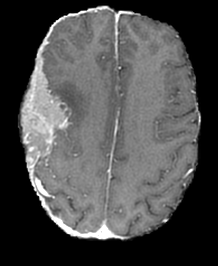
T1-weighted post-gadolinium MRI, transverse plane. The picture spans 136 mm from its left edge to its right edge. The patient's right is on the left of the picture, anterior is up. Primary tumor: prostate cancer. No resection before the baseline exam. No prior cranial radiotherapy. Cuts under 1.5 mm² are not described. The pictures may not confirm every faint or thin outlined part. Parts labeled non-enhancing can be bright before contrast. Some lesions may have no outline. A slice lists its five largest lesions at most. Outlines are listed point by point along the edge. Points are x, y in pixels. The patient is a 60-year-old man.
Findings: Over the right frontoparietal region there is a thin, surface-based enhancing metastasis, 146 mm from end to end in four parts. It has a part labeled non-enhancing. In the picture: largest parts at outline 63,16 66,17 53,28 47,39 49,44 44,47 42,54 43,72 48,82 47,88 67,104 71,117 67,126 58,130 62,139 59,143 57,159 41,168 37,168 38,162 36,162 33,174 36,184 32,185 26,163 28,149 23,143 26,139 22,139 22,103 31,85 31,74 35,68 35,58 40,44 49,28 and outline 40,196 43,196 53,214 58,218 60,218 63,221 63,223 68,227 78,232 79,233 78,236 71,236 58,227 58,225 49,217 49,214 46,212 46,210 41,206 41,202 39,200 and outline 103,5 106,6 106,9 104,9 103,10 99,9 96,11 88,11 86,13 78,14 75,17 69,17 68,16 69,13 78,13 80,11 86,11 88,8 95,8 96,7 100,7.
Impression: Sheet-like enhancing lesion over the right frontoparietal region.